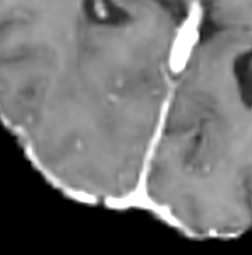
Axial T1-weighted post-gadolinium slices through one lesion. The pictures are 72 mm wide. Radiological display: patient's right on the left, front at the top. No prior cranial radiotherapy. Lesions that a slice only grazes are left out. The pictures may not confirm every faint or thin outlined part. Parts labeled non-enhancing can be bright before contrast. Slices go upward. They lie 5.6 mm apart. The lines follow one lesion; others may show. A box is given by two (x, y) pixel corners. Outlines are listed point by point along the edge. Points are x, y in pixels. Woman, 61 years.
Slice 1: the lesion has no outline here.
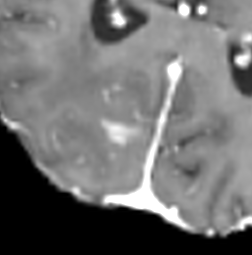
Slice 2: 10 × 6 mm, box (102, 121)-(135, 144).
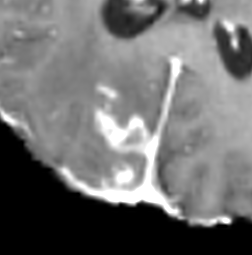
Slice 3: 33 × 19 mm in two parts, parts at box (94, 85)-(153, 161) and box (102, 169)-(139, 193).
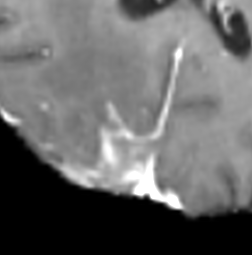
Slice 4: 26 mm long and up to 7 mm thick, outline (110, 103) (120, 118) (146, 139) (143, 153) (135, 156) (129, 155) (131, 145) (124, 139) (115, 140) (114, 157) (119, 162) (120, 169) (127, 170) (135, 163) (141, 163) (147, 156) (153, 156) (153, 177) (147, 178) (146, 184) (141, 188) (131, 185) (111, 188) (99, 180) (85, 177) (85, 169) (94, 168) (102, 157) (102, 130) (112, 131) (119, 126) (109, 113).
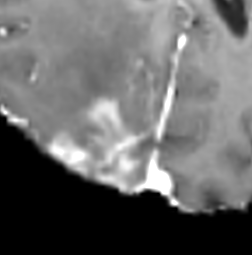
Slice 5: 28 mm long and up to 10 mm thick, outline (98, 97) (113, 97) (119, 103) (127, 127) (142, 137) (129, 153) (143, 166) (133, 178) (122, 180) (118, 185) (111, 180) (98, 178) (93, 171) (85, 170) (77, 163) (69, 168) (48, 152) (49, 146) (58, 143) (79, 146) (96, 157) (103, 153) (104, 133) (87, 118) (87, 108).
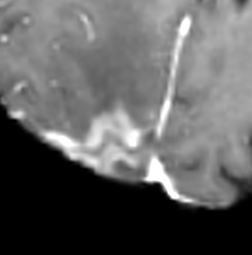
Slice 6: 30 × 19 mm, box (41, 107)-(144, 171).
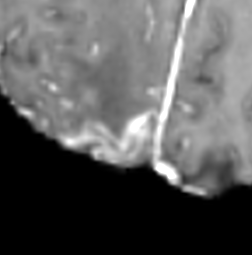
Slice 7: 28 mm long and up to 8 mm thick, box (60, 112)-(153, 163).
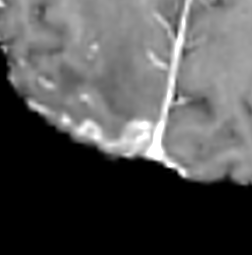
Slice 8: 23 mm long and up to 6 mm thick, box (77, 120)-(157, 156).
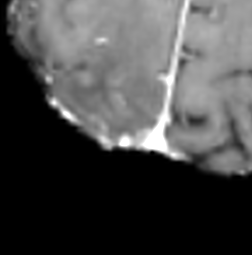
Slice 9: 3 mm, box (119, 138)-(129, 146).
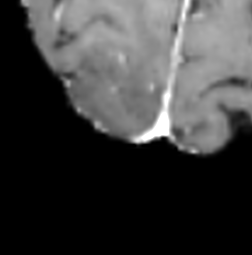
Slice 10: the lesion has no outline here.
{"lesion": "enhancing tissue at the cavity margin in the right parieto-occipital region", "size": "33 mm in the axial plane and 43 mm in height, 7.7 mL"}